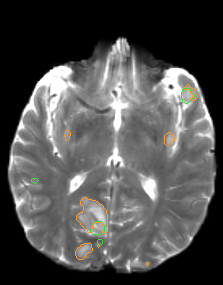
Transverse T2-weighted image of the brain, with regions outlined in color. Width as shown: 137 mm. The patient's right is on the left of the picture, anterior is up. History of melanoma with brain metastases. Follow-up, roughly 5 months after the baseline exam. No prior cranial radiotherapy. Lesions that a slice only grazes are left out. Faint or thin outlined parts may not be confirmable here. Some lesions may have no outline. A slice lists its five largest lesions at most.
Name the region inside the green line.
A lesion in the right temporal lobe measures 4 mm. There is a metastasis in the right parieto-occipital region, measuring 9 × 8 mm. There is a lesion in the paramedian parieto-occipital region, measuring 4 mm. A lesion, 9 × 8 mm, lies in the left temporo-insular region.
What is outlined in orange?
T2-bright signal (edema), covering 3.7 cm² of this slice.